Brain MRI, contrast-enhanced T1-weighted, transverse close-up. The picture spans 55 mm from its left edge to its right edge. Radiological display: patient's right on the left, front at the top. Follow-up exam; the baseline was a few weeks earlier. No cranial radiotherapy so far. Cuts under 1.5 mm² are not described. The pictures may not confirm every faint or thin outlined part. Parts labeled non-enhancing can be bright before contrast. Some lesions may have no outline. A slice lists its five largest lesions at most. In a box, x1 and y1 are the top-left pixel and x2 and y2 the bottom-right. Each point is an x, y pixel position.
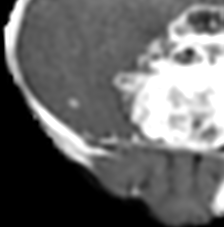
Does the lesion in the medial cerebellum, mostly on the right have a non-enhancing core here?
Yes, a non-enhancing core is outlined in it.
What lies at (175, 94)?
In the medial cerebellum, mostly on the right there is an enhancing mass, 38 × 32 mm in the part shown. It is partly non-enhancing.
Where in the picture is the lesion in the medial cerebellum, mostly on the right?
Box x1=112 y1=2 x2=223 y2=152.